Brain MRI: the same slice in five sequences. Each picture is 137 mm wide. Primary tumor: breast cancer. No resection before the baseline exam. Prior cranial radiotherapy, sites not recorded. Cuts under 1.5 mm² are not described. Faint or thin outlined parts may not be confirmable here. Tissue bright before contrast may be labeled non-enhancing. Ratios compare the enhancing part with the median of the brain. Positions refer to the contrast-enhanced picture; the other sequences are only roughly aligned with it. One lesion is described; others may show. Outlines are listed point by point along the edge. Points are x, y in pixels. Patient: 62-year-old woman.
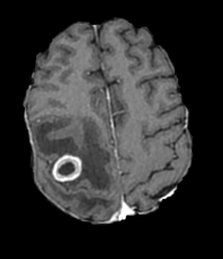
Contrast-enhanced T1-weighted image.
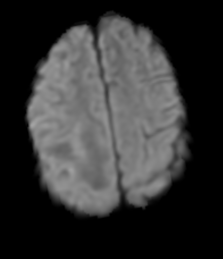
Diffusion-weighted image.
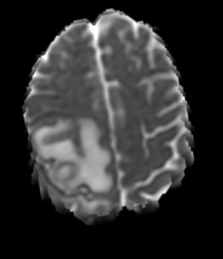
ADC map.
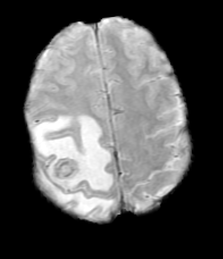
Susceptibility-weighted image.
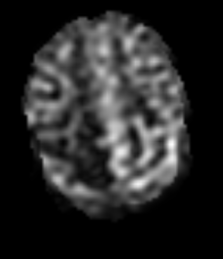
Arterial spin labeling perfusion image.
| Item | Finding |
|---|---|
| Lesion | enhancing metastasis in the right frontoparietal region, 22 × 17 mm, rim-enhancing; outline (64, 153) (83, 160) (81, 176) (71, 182) (58, 182) (52, 177) (54, 163) |
| ADC | ratio 1.6 |
| Susceptibility | no marked signal loss |
| Perfusion | ratio 0.5 |